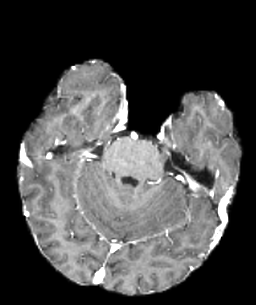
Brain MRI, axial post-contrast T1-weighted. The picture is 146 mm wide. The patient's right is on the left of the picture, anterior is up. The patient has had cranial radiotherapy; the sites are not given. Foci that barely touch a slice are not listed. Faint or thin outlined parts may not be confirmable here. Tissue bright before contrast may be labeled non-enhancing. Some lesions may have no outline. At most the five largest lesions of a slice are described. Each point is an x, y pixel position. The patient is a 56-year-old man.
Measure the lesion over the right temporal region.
About 13 mm long and up to 4 mm thick.
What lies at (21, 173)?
A plaque-like enhancing deposit over the right temporal region measures 13 mm long and up to 4 mm thick.
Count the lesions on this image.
One: 13 mm long and up to 4 mm thick over the right temporal region.